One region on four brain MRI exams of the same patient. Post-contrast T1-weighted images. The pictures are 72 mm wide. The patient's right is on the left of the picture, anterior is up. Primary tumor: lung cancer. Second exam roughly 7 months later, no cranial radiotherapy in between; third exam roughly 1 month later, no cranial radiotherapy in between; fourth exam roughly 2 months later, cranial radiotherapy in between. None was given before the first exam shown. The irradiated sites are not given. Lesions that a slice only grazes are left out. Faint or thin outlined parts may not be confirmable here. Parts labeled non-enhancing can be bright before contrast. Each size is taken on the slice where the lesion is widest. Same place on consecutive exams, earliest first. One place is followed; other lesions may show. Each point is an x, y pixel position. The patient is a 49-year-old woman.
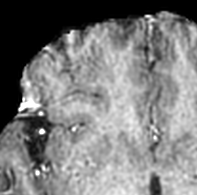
First exam: no lesion outlined at this place.
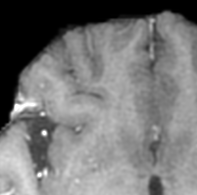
Second exam: no lesion outlined at this place.
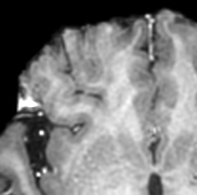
Third exam: 3 mm, 0.009 mL, (109, 28).
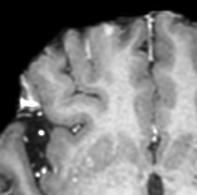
Fourth exam: 4 mm, 0.02 mL, (109, 29).
A lesion in the right frontal lobe is followed. On the second exam, it has no outline yet. On the third exam, it is new, measuring 3 mm. On the fourth exam, it measures 4 mm against 3 mm before (volume 0.009 to 0.02 mL).